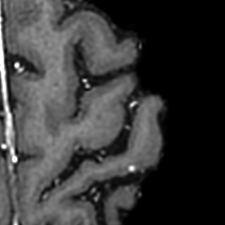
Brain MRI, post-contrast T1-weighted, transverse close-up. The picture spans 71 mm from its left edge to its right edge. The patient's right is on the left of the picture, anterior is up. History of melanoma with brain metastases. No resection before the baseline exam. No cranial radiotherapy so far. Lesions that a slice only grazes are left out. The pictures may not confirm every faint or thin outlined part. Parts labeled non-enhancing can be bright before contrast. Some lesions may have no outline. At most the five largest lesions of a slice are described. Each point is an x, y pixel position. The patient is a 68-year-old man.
Findings: There is an enhancing metastasis in the left frontoparietal region, measuring 3 mm. Location in the picture: (131, 167).
Impression: Metastasis in the left frontoparietal region.